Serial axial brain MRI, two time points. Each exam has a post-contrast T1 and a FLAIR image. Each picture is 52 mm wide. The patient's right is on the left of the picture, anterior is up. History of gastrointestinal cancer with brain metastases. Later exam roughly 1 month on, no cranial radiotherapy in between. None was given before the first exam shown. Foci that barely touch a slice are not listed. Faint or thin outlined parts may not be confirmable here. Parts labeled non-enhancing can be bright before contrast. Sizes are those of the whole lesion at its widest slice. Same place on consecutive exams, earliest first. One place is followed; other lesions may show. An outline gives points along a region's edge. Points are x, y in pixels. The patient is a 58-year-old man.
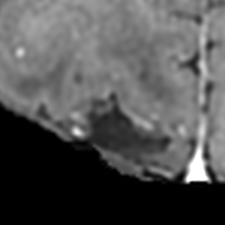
First exam: 10 × 3 mm, 0.03 mL, faint, outline 125,108 135,114 142,115 150,123 154,124 155,130 153,132 148,132 136,126 132,120 127,117 124,111.
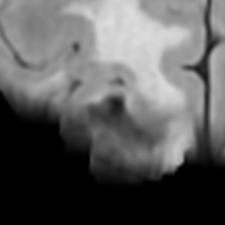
First exam, FLAIR: edema 36 × 23 mm at this level.
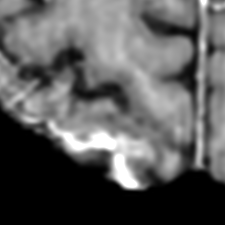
Second exam: no lesion outlined at this place.
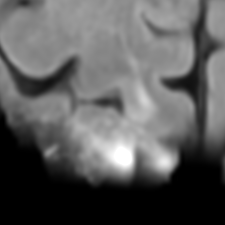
Second exam, FLAIR image.
- Target: enhancement along the surgical cavity in the right frontoparietal region.
- On the second exam, it has no outline now; it measured 10 mm.